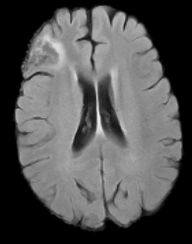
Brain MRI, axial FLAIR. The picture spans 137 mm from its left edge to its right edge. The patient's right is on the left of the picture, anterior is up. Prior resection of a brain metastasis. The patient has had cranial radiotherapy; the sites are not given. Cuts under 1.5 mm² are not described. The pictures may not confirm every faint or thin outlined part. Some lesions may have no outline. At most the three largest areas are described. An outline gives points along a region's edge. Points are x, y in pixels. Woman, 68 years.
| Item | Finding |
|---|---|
| Edema 1 | 30 × 23 mm in the right frontal lobe; outline 47,33 51,35 53,40 63,42 66,45 66,47 68,48 69,61 63,67 61,72 58,72 57,70 54,69 42,68 41,66 41,63 47,63 49,61 54,61 55,59 58,58 58,55 56,54 55,50 50,45 47,43 41,44 40,42 37,42 37,39 42,34 |